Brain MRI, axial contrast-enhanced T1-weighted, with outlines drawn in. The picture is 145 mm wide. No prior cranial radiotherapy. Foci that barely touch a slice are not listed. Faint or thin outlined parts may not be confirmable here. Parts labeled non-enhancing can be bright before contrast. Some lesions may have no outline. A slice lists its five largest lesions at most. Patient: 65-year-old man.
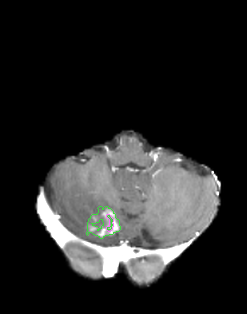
Green: tumor; magenta: surgical cavity.
There is a surgical cavity in the right cerebellar hemisphere, 10 × 4 mm on this slice. Enhancement along the surgical cavity, 21 mm long and up to 5 mm thick, lies in the right cerebellar hemisphere.